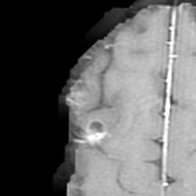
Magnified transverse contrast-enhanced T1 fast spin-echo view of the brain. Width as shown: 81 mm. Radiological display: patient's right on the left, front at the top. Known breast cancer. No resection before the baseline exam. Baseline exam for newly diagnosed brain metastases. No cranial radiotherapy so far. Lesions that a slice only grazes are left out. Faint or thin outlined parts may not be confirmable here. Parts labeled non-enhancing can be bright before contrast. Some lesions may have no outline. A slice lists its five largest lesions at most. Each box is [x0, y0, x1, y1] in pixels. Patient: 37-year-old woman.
- In the right frontal lobe there is an enhancing metastasis, 13 × 9 mm. It is ring-enhancing. Position: box [85, 114, 106, 145].